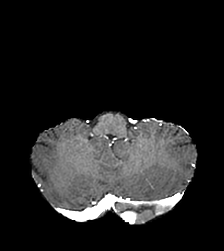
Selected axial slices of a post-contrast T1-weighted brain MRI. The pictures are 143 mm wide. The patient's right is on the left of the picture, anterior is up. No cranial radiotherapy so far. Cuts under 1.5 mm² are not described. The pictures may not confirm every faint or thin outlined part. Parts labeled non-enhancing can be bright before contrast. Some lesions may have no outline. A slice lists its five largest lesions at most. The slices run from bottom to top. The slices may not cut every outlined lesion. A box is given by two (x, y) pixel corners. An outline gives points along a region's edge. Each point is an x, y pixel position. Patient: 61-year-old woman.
Slice 1: No metastasis is outlined at this level.
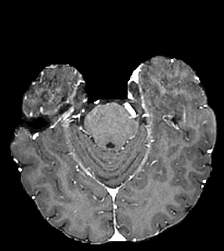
Slice 2: Enhancing lesion in the right temporal lobe, 2 mm, box (57, 89)-(60, 91).
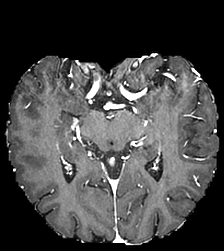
Slice 3: No metastasis is outlined at this level.
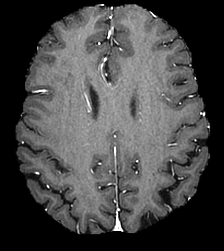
Slice 4: No metastasis is outlined at this level.
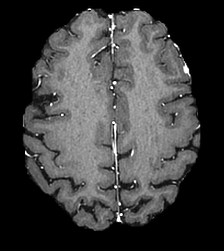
Slice 5: Plaque-like enhancing deposit over the left frontal region, 10 × 4 mm, outline (186, 63) (188, 67) (188, 72) (191, 77) (183, 72) (183, 65).
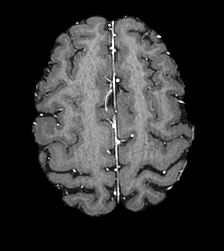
Slice 6: No lesion marked on this slice.
Two metastases are outlined on this exam, with a total volume of 0.12 mL. The largest by volume lies over the left frontal region and measures 12 × 4 mm.